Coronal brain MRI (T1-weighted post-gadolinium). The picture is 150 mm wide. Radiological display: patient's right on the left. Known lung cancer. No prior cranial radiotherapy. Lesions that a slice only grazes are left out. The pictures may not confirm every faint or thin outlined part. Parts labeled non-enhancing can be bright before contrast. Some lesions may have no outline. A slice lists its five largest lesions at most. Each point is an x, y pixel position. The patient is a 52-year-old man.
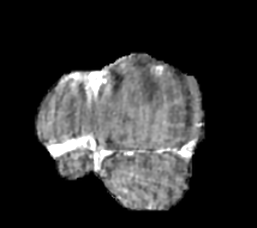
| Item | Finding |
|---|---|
| Lesion 1 | enhancing lesion in the left parieto-occipital region, 9 × 7 mm; (159, 70) |